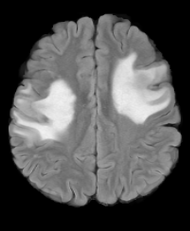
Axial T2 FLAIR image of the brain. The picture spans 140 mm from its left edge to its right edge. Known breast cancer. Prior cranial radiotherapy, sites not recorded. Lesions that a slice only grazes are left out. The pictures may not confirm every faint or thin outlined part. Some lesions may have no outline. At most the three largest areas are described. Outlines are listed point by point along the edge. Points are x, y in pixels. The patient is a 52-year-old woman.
An area of bright signal 53 × 44 mm across, edema or treatment change, touches no outlined lesion on this slice. Extent of the bright signal: outline 132,53 137,55 137,69 162,64 167,66 166,78 155,83 152,88 168,87 171,101 167,108 155,113 143,124 135,124 119,114 113,101 116,64. Bright signal of 55 × 45 mm, edema or treatment change, lies around a 17 × 13 mm lesion in the right frontoparietal region. Extent of the bright signal: outline 56,80 64,80 75,94 74,120 60,140 38,140 30,146 14,132 16,121 13,112 18,109 16,99 30,84 36,95 42,98, except outline 24,102 30,103 31,107 40,114 38,120 27,120 23,118 19,110.